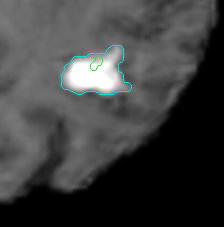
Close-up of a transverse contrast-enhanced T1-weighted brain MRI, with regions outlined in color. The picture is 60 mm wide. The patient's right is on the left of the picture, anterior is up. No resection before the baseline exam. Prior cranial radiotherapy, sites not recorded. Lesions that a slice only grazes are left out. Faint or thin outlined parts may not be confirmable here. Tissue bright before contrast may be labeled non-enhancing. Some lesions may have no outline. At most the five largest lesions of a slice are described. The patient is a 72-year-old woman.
Cyan: tumor; green: non-enhancing core.
- An enhancing metastasis in the left parietal lobe measures 19 × 15 mm. It is partly non-enhancing.